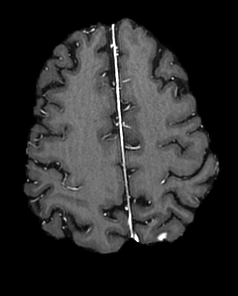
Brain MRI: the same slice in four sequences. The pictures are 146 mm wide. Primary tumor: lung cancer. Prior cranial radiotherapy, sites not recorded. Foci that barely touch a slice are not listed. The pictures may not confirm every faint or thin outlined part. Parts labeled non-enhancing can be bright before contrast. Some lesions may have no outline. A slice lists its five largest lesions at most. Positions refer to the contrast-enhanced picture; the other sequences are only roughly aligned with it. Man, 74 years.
T1-weighted post-gadolinium image.
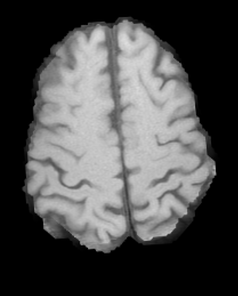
Pre-contrast T1-weighted image.
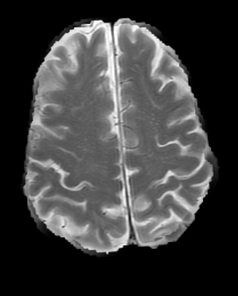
T2-weighted image.
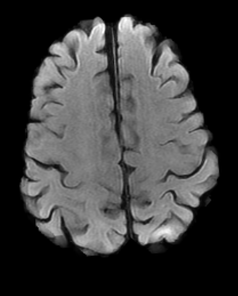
FLAIR image.
- An enhancing metastasis in the left parietal lobe measures 8 × 5 mm. Bright T2/FLAIR signal (edema or treatment change) of 14 × 8 mm surrounds it.